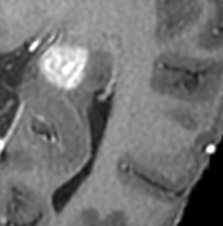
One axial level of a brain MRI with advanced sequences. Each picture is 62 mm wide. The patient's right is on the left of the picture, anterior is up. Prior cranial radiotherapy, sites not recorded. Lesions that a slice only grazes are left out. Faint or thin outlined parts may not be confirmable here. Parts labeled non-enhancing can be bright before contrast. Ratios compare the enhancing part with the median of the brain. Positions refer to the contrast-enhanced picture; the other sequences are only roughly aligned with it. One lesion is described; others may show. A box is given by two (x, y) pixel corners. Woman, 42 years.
Contrast-enhanced T1-weighted image.
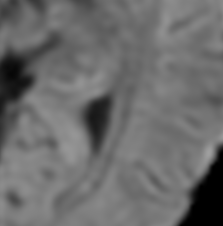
Diffusion-weighted image.
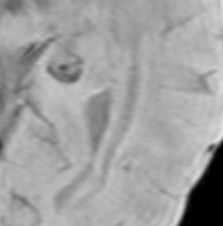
Susceptibility-weighted image.
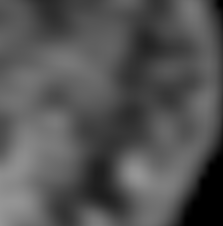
ASL perfusion image.
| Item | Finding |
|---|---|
| Lesion | metastatic lesion in the left cerebral hemisphere, 15 × 14 mm; box (37, 44)-(90, 90) |
| Susceptibility | no marked signal loss |
| Perfusion | ratio 1.7 |